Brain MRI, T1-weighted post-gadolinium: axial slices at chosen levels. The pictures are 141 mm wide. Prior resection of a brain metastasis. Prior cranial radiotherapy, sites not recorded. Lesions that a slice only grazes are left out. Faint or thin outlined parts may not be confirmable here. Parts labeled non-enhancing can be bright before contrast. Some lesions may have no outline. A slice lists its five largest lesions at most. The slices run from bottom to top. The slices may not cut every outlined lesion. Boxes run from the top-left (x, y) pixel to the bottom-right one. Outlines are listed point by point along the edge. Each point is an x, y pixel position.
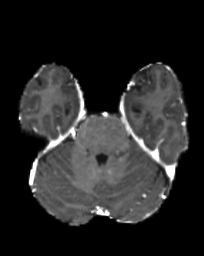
Slice 1: No metastasis is outlined at this level.
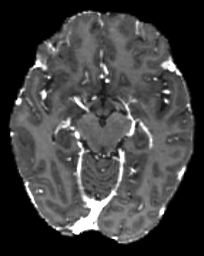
Slice 2: No metastasis recorded here.
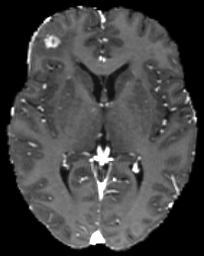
Slice 3: Enhancing tissue at the cavity margin in the right frontal lobe, 13 × 10 mm.
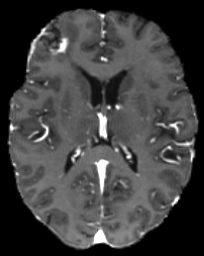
Slice 4: Enhancement along the surgical cavity in the right frontal lobe, 16 mm long and up to 6 mm thick; surgical cavity in the right frontal lobe, 22 × 14 mm.
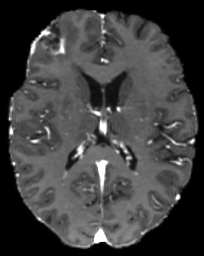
Slice 5: Enhancing tissue at the cavity margin in the right frontal lobe, 3 mm, box (44, 45) to (47, 49); enhancing tissue at the cavity margin in the right frontal lobe, 14 mm long and up to 4 mm thick; surgical cavity in the right frontal lobe, 22 × 14 mm.
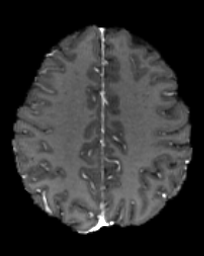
Slice 6: No metastasis recorded here.
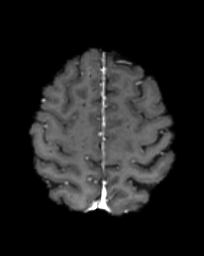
Slice 7: No metastasis recorded here.
Surgical cavity in the right frontal lobe, 22 × 14 mm, with 1.1 mL of enhancing tissue at its margin.